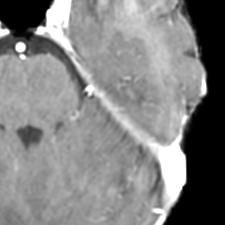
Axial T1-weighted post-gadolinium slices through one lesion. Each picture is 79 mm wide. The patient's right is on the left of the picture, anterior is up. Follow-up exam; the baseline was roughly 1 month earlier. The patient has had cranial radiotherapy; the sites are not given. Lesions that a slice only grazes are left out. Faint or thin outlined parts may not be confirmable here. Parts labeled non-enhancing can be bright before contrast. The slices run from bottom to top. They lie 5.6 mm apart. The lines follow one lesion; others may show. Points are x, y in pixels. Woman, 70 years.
Slice 1: the lesion has no outline here.
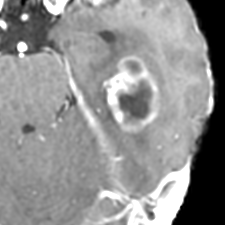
Slice 2: 28 × 19 mm, with a non-enhancing core, (133, 95).
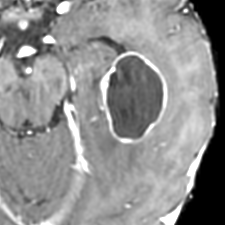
Slice 3: 34 × 25 mm, with a non-enhancing core, (134, 93).
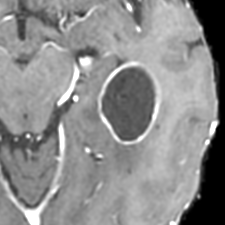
Slice 4: 31 × 23 mm, with a non-enhancing core, (130, 98).
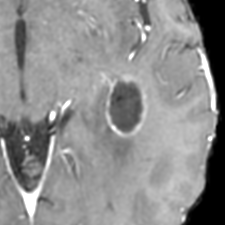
Slice 5: 23 × 16 mm, with a non-enhancing core, (125, 108).
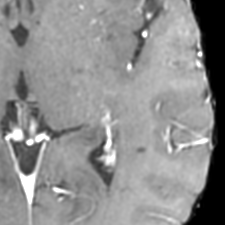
Slice 6: the lesion has no outline here.
Findings: The images show a ring-enhancing metastasis in the left temporo-insular region. It measures 34 × 25 mm in the axial plane and 27 mm in total height, with a volume of 9.9 mL. The non-enhancing core makes up 57% of its volume.